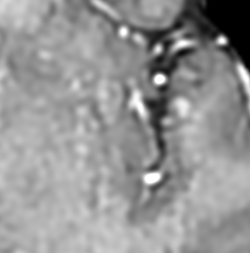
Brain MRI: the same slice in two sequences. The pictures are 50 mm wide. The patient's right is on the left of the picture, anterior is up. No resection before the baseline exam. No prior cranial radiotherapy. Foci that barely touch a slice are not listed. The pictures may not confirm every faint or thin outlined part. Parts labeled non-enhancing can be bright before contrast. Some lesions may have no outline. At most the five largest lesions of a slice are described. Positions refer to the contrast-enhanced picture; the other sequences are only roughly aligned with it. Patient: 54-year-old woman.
T1-weighted post-gadolinium image.
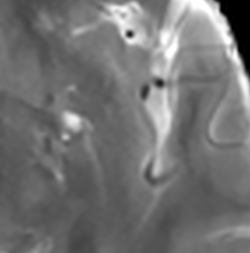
T2-weighted image.
There is an enhancing nodule in the left frontotemporal region, measuring 5 × 4 mm.